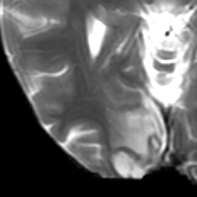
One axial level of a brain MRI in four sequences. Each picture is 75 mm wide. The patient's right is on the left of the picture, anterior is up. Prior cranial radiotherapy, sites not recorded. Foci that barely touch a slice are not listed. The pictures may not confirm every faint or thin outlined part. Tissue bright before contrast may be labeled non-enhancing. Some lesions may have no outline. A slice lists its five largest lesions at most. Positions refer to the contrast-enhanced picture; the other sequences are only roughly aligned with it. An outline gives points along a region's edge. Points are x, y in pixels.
T2-weighted image.
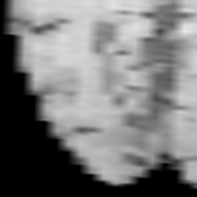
Pre-contrast T1-weighted image.
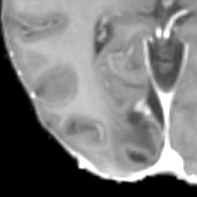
Contrast-enhanced T1-weighted image.
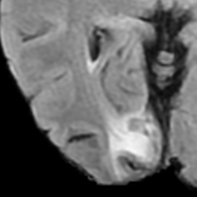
FLAIR image.
Findings: Postoperative cavity in the paramedian parieto-occipital region, 14 × 6 mm. T2/FLAIR-bright signal of 25 × 22 mm, edema or treatment change, borders it. Position: outline (150, 88) (156, 90) (160, 98) (165, 112) (164, 123) (159, 123) (152, 118) (150, 108) (146, 104). There is enhancing tissue at the cavity margin in the right occipital lobe, measuring 8 × 5 mm. The bright signal around the cavity reaches it. Location in the picture: outline (138, 101) (147, 102) (151, 111) (150, 117) (136, 110) (135, 106).
Impression: Enhancing tissue at the cavity margin in the right occipital lobe.